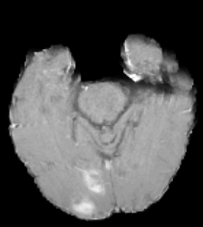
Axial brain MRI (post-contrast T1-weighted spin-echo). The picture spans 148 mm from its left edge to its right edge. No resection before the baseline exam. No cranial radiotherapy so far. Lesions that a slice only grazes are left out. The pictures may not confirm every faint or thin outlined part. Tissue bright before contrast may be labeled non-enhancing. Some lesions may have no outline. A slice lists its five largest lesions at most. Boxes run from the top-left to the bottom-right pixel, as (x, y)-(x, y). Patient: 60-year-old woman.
- Two metastases lie at this level.
- There is a lesion in the right parieto-occipital region, measuring 18 × 14 mm. It has a part labeled non-enhancing. Location in the picture: box (72, 196)-(96, 215).
- In the right parieto-occipital region there is a metastatic lesion, 18 × 13 mm. It has a part labeled non-enhancing. Location in the picture: box (84, 170)-(103, 192).